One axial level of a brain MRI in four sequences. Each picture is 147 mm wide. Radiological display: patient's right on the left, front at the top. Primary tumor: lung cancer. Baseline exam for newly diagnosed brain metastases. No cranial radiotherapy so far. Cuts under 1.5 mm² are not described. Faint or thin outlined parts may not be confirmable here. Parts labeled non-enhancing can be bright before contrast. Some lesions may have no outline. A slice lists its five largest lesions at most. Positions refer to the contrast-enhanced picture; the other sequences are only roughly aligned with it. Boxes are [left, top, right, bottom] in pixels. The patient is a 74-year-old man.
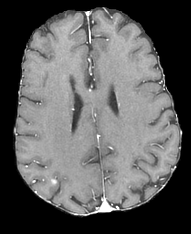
Contrast-enhanced T1-weighted image.
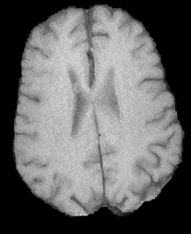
Unenhanced T1-weighted image.
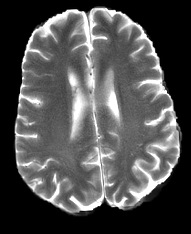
T2-weighted image.
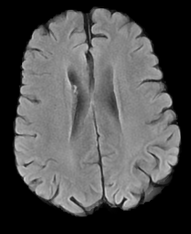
FLAIR image.
There is an enhancing metastasis in the right parietal lobe, measuring 6 × 5 mm. No surrounding edema is seen on this slice. Location in the picture: box [51, 178, 58, 185].